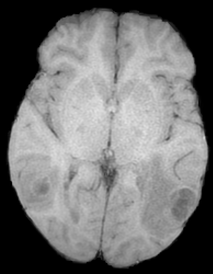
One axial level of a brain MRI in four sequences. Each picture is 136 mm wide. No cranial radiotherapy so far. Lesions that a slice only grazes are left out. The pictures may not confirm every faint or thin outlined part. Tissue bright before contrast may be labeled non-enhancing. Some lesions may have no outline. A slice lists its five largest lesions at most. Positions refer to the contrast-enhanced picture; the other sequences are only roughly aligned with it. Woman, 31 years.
Unenhanced T1-weighted image.
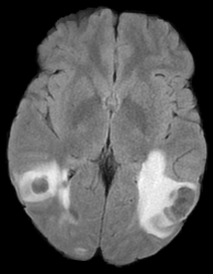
FLAIR image.
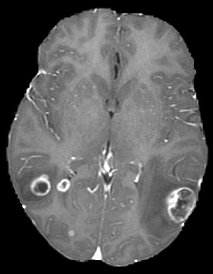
Post-contrast T1-weighted image.
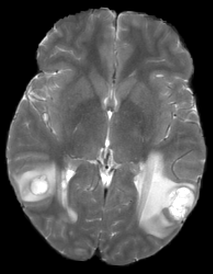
T2-weighted image.
- Four metastases lie at this level.
- A centrally non-enhancing metastasis in the right temporoparietal region measures 15 × 12 mm. A non-enhancing core lies within it. Surrounding edema measures 51 × 33 mm on this slice.
- An enhancing lesion, 10 × 8 mm, lies in the right cerebral hemisphere. A non-enhancing core lies within it. It shares the same area of edema.
- An enhancing metastasis in the right parieto-occipital region measures 5 mm.
- There is a centrally non-enhancing metastasis in the left temporoparietal region, measuring 24 × 19 mm. A rim of enhancement surrounds a non-enhancing core. Bright T2/FLAIR signal (edema) of 57 × 40 mm surrounds it.